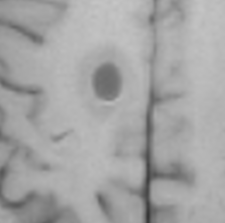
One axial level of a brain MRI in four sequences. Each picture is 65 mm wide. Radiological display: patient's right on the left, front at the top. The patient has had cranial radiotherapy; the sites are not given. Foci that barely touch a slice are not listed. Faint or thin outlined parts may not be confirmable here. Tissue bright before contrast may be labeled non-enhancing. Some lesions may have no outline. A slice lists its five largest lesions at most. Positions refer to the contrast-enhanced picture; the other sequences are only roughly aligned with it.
Unenhanced T1-weighted image.
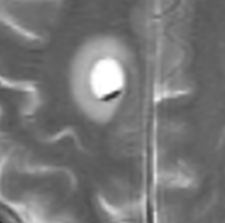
T2-weighted image.
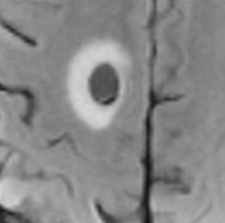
T2 FLAIR image.
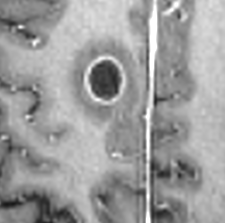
Post-contrast T1-weighted image.
Findings: A ring-enhancing lesion, 16 × 14 mm, lies in the right frontoparietal region. A rim of enhancement surrounds a non-enhancing core. T2/FLAIR-bright signal around it, in keeping with edema, spans 27 × 18 mm.
Impression: Ring-enhancing metastasis in the right frontoparietal region.